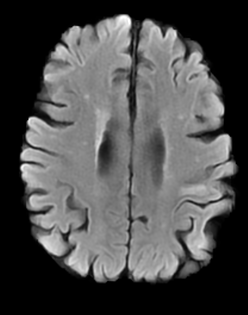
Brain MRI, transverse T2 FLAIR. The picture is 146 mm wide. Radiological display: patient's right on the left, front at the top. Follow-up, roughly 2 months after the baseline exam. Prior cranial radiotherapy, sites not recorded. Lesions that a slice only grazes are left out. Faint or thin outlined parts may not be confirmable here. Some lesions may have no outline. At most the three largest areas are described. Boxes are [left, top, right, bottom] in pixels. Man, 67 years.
- An area of bright signal 17 × 8 mm across, edema or treatment change, touches no outlined lesion on this slice. Extent of the bright signal: box [180, 183, 208, 195].